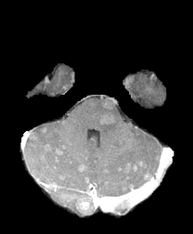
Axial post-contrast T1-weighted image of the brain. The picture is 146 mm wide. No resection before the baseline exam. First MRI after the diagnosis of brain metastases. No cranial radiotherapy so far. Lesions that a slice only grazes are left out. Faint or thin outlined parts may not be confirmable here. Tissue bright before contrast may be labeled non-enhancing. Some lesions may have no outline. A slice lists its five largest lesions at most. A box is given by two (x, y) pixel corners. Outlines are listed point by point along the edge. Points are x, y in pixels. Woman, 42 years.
- In the right cerebellar hemisphere there is a poorly enhancing lesion, 62 × 30 mm in 14 parts. Position: largest parts at outline (46, 144) (49, 144) (52, 148) (51, 151) (48, 151) (45, 154) (45, 160) (47, 161) (48, 165) (53, 169) (53, 172) (51, 172) (50, 170) (50, 171) (43, 172) (42, 170) (42, 166) (45, 166) (46, 164) (43, 162) (41, 162) (39, 155) (45, 152) (45, 145) and box (55, 145)-(66, 155) and box (78, 164)-(87, 173).
- An enhancing nodule, 12 × 10 mm, lies near the tentorium on the right. In the picture: box (77, 201)-(91, 215).
- A poorly enhancing lesion, 11 × 8 mm in two parts, lies in the left posterior fossa. Position: parts at box (100, 115)-(103, 117) and box (102, 115)-(114, 124).
- A faint lesion in the left cerebellar hemisphere measures 40 × 35 mm in 12 parts. Location in the picture: largest parts at box (115, 181)-(127, 192) and box (123, 163)-(131, 174) and box (143, 171)-(152, 181).
- There is a lesion in the left side of the brainstem, measuring 7 × 6 mm. It barely stands out from the surrounding brain here. Location in the picture: box (104, 101)-(111, 109).